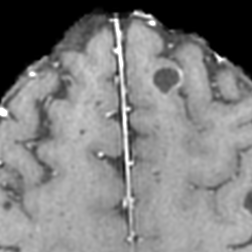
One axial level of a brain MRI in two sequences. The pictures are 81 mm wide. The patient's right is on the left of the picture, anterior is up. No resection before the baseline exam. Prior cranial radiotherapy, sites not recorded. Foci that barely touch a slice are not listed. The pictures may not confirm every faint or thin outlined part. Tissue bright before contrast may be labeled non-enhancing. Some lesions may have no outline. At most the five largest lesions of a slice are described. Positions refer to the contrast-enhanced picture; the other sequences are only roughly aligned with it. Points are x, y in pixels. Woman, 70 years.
Post-contrast T1-weighted image.
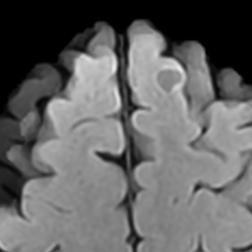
T2 FLAIR image.
There is a lesion in the left frontal lobe, measuring 12 × 11 mm. Location in the picture: (163, 80). There is a largely non-enhancing lesion in the left frontal lobe, measuring 9 × 4 mm in the part shown. In the picture: (246, 208).